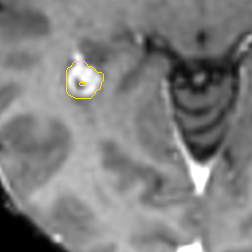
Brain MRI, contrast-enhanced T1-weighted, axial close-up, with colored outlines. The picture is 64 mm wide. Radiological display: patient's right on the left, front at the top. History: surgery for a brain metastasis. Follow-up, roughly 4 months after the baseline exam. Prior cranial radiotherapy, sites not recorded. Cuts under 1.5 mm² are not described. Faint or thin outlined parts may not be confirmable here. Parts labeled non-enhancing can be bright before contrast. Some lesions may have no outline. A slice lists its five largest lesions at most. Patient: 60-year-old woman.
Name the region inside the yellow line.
In the right cerebral hemisphere there is an enhancing lesion, 10 × 10 mm.